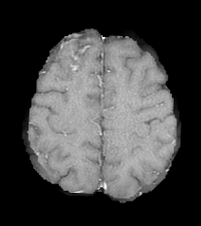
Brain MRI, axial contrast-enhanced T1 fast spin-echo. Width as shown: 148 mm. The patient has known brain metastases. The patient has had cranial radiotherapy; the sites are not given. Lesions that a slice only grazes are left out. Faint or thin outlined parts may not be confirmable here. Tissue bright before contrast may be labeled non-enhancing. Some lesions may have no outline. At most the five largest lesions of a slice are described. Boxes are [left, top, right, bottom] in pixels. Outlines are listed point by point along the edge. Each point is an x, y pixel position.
Findings: There is a surgical cavity in the right frontal lobe, 6 × 5 mm on this slice. Position: parts at outline 74,61 78,61 78,63 76,64 75,68 72,69 74,64 and outline 75,52 80,52 81,53 82,56 80,59 78,59 78,58 77,56 76,58 74,57 74,53 and outline 79,46 83,46 84,49 79,49 78,48. There is enhancing tissue at the cavity margin in the right frontal lobe, measuring 14 × 6 mm in four parts. Position: largest parts at box [71, 53, 74, 55] and box [71, 68, 77, 71] and box [74, 58, 76, 61]. Enhancement along the surgical cavity, 9 × 4 mm, lies in the right frontal lobe. In the picture: outline 89,46 90,48 87,49 85,51 85,53 79,52 81,49 83,49 85,47 87,47.
Impression: Enhancement along the surgical cavity in the right frontal lobe.